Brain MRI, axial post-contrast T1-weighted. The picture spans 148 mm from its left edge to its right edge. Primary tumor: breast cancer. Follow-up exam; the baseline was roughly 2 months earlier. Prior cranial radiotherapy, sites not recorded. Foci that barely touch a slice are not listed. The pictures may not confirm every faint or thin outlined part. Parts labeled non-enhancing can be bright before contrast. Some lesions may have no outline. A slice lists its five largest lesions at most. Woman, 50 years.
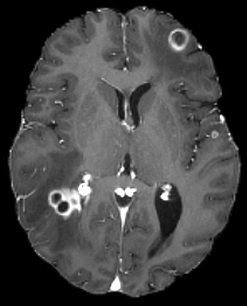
{"lesions on this slice": 4, "lesion 1": "enhancing lesion in the right cerebral hemisphere, 23 × 20 mm, non-enhancing center", "lesion 2": "enhancing metastasis near the midline, 4 mm", "lesion 3": "ring-enhancing metastasis in the left frontal lobe, 15 × 14 mm, rim-enhancing", "lesion 4": "enhancing metastasis in the left frontotemporal region, 5 × 5 mm"}